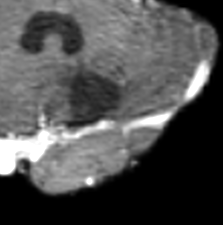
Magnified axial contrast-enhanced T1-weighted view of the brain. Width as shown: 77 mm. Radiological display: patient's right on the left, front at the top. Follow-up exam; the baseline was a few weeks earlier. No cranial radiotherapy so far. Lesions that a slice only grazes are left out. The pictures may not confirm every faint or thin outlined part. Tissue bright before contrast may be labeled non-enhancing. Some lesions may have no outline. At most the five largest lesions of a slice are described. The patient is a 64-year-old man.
- Postoperative cavity in the left cerebellar hemisphere, 27 × 21 mm.